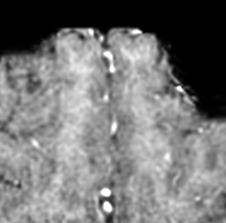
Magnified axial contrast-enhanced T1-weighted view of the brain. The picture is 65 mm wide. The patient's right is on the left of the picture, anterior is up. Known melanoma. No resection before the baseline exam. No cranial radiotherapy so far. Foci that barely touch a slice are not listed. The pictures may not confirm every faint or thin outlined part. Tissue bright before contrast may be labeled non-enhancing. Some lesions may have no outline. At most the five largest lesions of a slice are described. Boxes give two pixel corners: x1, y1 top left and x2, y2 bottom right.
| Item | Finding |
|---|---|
| Lesion 1 | enhancing nodule in the left frontal lobe, 2 mm; box x1=165 y1=153 x2=171 y2=161 |